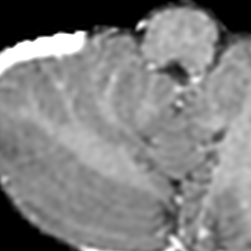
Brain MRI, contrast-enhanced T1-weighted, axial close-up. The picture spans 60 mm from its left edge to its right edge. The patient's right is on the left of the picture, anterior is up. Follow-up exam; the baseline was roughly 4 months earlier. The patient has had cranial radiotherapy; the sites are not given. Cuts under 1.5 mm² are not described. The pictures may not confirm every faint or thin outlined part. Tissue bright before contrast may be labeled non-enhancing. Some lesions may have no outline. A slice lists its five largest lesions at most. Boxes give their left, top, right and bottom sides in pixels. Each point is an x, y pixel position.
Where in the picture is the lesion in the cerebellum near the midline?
Box left=197, top=226, right=211, bottom=242.
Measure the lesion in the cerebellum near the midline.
About 4 mm.